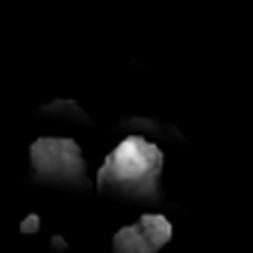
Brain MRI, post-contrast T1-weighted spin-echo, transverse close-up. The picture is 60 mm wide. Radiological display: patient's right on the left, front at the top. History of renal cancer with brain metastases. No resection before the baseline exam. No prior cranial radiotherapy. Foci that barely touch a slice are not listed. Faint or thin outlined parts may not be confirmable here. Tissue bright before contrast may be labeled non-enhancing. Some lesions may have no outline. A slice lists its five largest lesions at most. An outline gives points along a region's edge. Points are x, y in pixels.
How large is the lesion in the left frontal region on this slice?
About 10 × 9 mm.
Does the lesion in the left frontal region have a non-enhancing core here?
No non-enhancing core is outlined in it.
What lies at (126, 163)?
In the left frontal region there is an enhancing nodule, 10 × 9 mm.